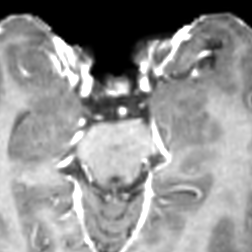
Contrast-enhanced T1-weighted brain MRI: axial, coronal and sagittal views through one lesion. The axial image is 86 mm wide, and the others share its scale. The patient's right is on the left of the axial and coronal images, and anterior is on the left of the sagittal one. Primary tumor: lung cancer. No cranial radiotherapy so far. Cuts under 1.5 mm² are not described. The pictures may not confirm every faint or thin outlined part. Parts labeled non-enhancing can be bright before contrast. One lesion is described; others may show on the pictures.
Axial: 11 × 9 mm.
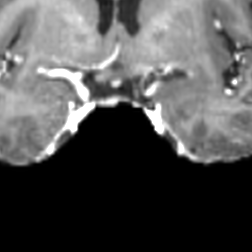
Coronal: 11 mm long and up to 4 mm thick.
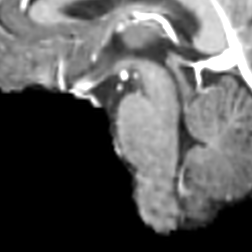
Sagittal: 10 mm long and up to 3 mm thick.
{"lesion": "enhancing metastasis near the midline", "size": "11 × 9 mm axial, 6 mm high, 0.19 mL"}